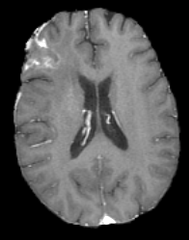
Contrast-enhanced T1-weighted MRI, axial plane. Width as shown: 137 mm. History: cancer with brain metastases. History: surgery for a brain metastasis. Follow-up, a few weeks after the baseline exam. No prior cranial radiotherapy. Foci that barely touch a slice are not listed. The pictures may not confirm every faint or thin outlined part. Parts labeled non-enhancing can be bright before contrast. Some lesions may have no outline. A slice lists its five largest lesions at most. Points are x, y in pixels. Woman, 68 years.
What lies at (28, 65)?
Enhancing tissue at the cavity margin, 29 × 28 mm in three parts, lies in the right frontal lobe.